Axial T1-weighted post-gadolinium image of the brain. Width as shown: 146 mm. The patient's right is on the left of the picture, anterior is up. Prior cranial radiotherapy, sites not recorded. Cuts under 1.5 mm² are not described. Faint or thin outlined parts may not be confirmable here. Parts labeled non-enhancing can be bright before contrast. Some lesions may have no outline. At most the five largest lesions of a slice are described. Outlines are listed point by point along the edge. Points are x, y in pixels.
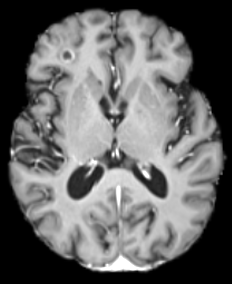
Findings: In the right frontal lobe there is a poorly enhancing lesion, 11 × 10 mm. Location in the picture: outline (63, 48) (70, 48) (75, 53) (75, 60) (69, 64) (60, 60) (60, 52).
Impression: Lesion in the right frontal lobe.